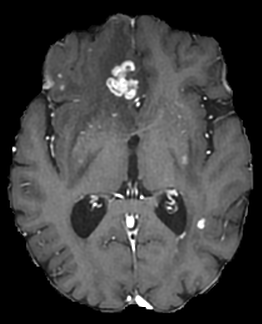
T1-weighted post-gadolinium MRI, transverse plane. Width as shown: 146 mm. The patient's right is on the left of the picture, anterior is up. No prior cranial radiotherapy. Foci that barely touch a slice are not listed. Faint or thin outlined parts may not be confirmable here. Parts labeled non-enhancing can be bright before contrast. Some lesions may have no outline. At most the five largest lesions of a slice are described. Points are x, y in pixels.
{"lesions on this slice": 5, "lesion 1": "enhancing lesion in the right frontal lobe, 2 mm; (59, 74)", "lesion 2": "enhancing nodule in the right frontal lobe, 3 mm; (62, 87)", "lesion 3": "enhancing mass near the midline, 22 × 18 mm, small non-enhancing parts; (124, 84)", "lesion 4": "metastasis in the left parieto-occipital region, 12 × 3 mm in three parts; parts at (174, 249) and (177, 238) and (182, 235)", "lesion 5": "metastasis in the left temporoparietal region, 6 × 4 mm; (200, 224)"}